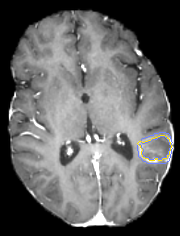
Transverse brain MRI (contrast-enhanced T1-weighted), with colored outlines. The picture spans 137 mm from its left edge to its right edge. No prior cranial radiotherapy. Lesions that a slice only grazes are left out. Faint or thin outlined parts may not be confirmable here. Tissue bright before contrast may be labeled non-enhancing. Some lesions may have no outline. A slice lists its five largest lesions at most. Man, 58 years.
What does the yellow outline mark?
Postoperative cavity in the left temporal lobe, 25 × 19 mm.
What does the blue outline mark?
Enhancement along the surgical cavity in the left temporal lobe measures 28 × 25 mm in two parts.